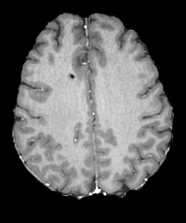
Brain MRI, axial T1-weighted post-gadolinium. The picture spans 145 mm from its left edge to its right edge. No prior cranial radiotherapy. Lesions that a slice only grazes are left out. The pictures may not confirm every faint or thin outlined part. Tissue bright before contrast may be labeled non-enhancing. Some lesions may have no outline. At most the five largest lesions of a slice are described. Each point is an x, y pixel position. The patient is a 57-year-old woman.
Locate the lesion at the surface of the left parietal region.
(167, 150).
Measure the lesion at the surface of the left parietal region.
About 3 mm.